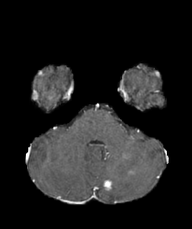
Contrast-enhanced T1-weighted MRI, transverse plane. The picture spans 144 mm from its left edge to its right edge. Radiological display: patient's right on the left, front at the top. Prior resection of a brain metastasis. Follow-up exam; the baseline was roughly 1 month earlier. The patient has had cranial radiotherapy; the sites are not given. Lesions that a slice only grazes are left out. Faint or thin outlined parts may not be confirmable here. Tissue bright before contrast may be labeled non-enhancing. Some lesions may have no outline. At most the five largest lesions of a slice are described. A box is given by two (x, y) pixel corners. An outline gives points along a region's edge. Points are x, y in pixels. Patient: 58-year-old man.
An enhancing nodule in the right temporal lobe measures 9 × 6 mm. Location in the picture: outline (33, 90) (37, 90) (39, 93) (39, 98) (34, 101) (31, 98) (31, 95) (33, 93). A metastasis in the left medial cerebellum measures 9 × 9 mm. Position: outline (104, 180) (112, 180) (113, 189) (106, 191) (103, 188). A lesion, 5 mm, lies in the left cerebellar hemisphere. It barely stands out from the surrounding brain here. Location in the picture: box (128, 170)-(134, 174).